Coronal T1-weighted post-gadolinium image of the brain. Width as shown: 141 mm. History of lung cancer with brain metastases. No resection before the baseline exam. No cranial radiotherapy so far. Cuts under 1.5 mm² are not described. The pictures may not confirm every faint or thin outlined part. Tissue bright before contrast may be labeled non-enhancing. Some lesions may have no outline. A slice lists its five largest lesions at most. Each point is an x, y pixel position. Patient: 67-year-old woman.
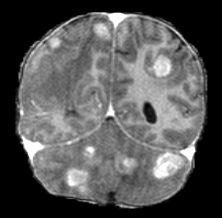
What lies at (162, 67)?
There is a metastatic lesion in the left parietal lobe, measuring 15 × 13 mm.
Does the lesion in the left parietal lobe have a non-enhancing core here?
No non-enhancing core is outlined in it.
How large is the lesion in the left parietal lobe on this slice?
About 15 × 13 mm.